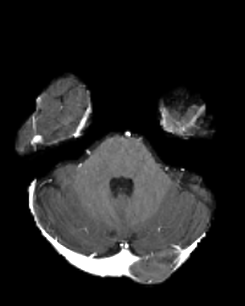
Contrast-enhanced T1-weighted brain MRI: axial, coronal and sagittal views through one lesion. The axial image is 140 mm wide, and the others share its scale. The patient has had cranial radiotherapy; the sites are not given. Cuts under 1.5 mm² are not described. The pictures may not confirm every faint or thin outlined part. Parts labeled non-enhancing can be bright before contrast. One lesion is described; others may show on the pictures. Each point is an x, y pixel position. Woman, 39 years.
Axial: 6 × 5 mm, (37, 138).
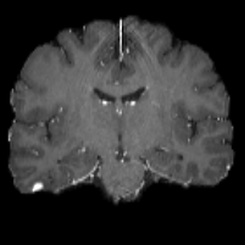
Coronal: 6 × 6 mm, (37, 187).
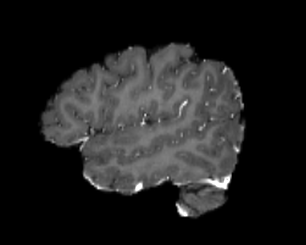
Sagittal: 7 × 5 mm, (138, 187).
Findings: There is a metastasis in the right temporal lobe. Overall size: 6 × 5 mm axially, 6 mm craniocaudally; volume 0.08 mL.